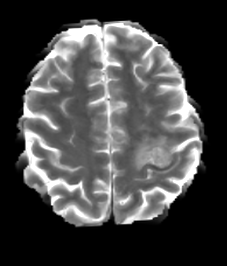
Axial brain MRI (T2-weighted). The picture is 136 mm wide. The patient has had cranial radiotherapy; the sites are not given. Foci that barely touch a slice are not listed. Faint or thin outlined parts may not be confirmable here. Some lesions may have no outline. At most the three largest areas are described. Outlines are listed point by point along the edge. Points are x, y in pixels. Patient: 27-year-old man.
- A lesion of 15 × 12 mm in the left frontoparietal region has surrounding bright signal, in keeping with edema, over 27 × 16 mm. Extent of the bright signal: outline 155,136 163,136 166,138 166,141 168,142 168,153 159,148 154,149 147,157 152,166 148,166 137,172 134,167 135,150 143,142 148,142.